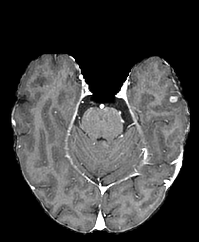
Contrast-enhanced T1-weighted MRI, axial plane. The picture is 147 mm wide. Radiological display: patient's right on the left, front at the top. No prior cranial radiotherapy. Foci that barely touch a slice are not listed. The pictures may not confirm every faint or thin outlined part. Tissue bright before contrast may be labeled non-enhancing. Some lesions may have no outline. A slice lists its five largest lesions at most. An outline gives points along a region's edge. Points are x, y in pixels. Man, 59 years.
- A lesion, 5 × 4 mm, lies near the midline. It is faint on this slice. Position: outline (103, 140) (109, 146) (102, 147).
- In the left temporal lobe there is a metastasis, 8 × 6 mm. Location in the picture: outline (171, 96) (177, 96) (179, 98) (178, 102) (177, 103) (170, 103) (169, 98).